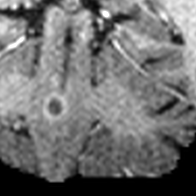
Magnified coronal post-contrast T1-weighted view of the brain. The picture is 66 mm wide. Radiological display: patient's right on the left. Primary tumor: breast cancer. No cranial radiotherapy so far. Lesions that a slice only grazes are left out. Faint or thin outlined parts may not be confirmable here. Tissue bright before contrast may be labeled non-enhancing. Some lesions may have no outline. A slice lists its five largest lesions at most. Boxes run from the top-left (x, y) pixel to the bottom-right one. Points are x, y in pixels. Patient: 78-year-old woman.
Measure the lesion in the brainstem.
About 10 × 9 mm.
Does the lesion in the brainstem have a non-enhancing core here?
Yes, a non-enhancing core is outlined in it.
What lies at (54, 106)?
There is a metastasis in the brainstem, measuring 10 × 9 mm. It enhances as a rim around a non-enhancing center.